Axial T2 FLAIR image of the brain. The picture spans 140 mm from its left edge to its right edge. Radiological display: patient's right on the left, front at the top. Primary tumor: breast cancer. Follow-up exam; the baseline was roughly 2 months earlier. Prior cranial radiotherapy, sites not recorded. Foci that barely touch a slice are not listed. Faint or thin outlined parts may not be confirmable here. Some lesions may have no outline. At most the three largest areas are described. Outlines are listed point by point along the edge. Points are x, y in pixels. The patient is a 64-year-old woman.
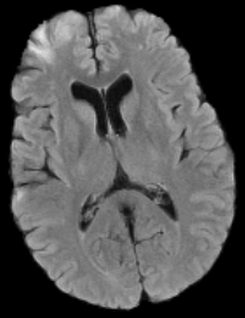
An area of bright signal 15 × 11 mm across, edema or treatment change, touches no outlined lesion on this slice. Extent of the bright signal: outline 58,21 67,21 71,26 71,40 62,45 57,45 56,35 54,34 56,32.